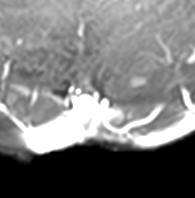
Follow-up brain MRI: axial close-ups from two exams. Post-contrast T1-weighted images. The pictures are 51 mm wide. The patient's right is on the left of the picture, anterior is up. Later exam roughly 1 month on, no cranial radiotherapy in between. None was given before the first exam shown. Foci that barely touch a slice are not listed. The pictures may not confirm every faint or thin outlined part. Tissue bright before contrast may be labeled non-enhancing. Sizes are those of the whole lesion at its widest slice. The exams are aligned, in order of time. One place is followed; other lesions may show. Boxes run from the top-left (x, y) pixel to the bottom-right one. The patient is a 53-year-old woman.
First exam: 5 × 3 mm, 0.03 mL, box (130, 74) to (146, 87).
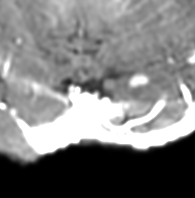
Second exam: 6 × 4 mm, 0.04 mL, box (127, 71) to (148, 87).
{"lesion": "metastasis in the left cerebellar hemisphere", "second exam": "measures 6 mm, previously 5 mm (volume 0.03 to 0.04 mL)"}